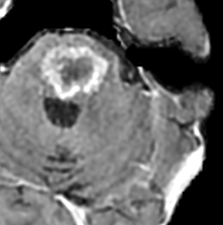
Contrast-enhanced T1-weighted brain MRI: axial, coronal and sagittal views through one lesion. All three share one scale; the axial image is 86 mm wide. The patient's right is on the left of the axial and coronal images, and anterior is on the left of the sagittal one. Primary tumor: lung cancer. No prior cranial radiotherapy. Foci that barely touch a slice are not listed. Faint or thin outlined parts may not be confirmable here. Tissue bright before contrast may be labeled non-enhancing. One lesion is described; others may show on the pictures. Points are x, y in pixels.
Axial: 27 × 22 mm, (70, 71).
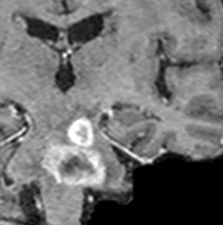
Coronal: 29 × 26 mm, (78, 164).
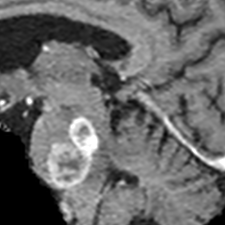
Sagittal: 30 × 19 mm, (68, 165).
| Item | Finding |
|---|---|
| Lesion | enhancing mass in the brainstem |
| Size | 27 × 22 mm axial, 29 mm high, 6.4 mL |
| Non-enhancing core | 16% |